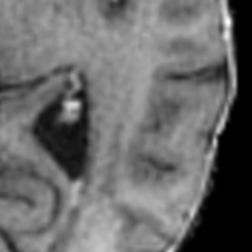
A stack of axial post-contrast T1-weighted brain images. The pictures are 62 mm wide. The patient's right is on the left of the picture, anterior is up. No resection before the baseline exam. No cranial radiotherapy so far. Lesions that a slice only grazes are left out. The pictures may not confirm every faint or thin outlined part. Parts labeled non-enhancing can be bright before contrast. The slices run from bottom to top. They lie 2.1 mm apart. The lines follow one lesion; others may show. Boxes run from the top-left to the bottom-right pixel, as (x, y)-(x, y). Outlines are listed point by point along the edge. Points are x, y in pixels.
Slice 1: the lesion has no outline here.
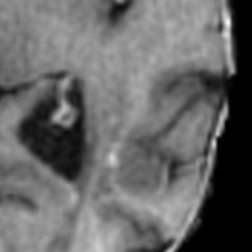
Slice 2: 6 × 3 mm, outline (116, 144) (120, 164) (109, 169) (107, 154).
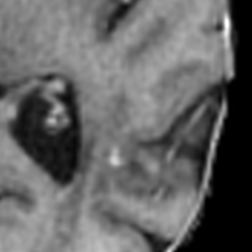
Slice 3: 5 × 4 mm, outline (114, 145) (119, 149) (122, 164) (112, 168) (108, 157).
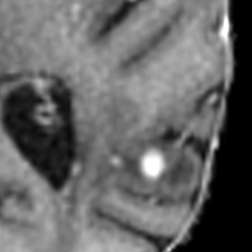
Slice 4: 8 × 7 mm, outline (151, 148) (165, 155) (165, 172) (155, 182) (139, 172) (140, 159).
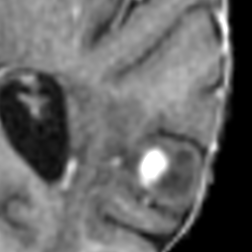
Slice 5: 11 × 8 mm, outline (146, 148) (164, 148) (168, 155) (167, 174) (149, 188) (136, 180) (136, 164).
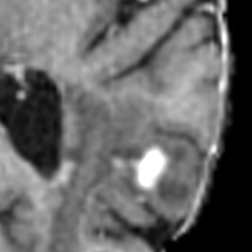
Slice 6: 13 × 10 mm in two parts, parts at outline (115, 158) (122, 160) (122, 167) (113, 165) and outline (148, 148) (164, 150) (168, 169) (155, 188) (140, 188) (130, 165).
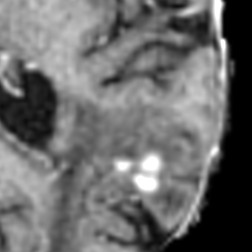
Slice 7: 12 × 10 mm, outline (147, 153) (157, 153) (165, 161) (159, 187) (151, 194) (136, 187) (128, 174) (121, 174) (116, 169) (121, 159) (135, 161).
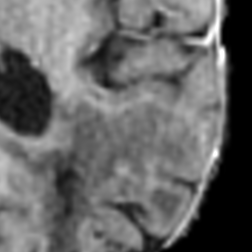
Slice 8: 3 mm, box (145, 175)-(156, 187).
- There is an enhancing metastasis in the left temporoparietal region.
- Overall size: 14 × 10 mm axially, 14 mm craniocaudally; volume 0.55 mL.